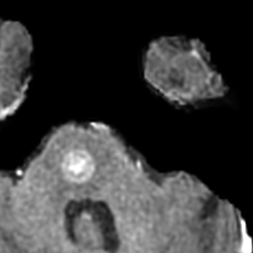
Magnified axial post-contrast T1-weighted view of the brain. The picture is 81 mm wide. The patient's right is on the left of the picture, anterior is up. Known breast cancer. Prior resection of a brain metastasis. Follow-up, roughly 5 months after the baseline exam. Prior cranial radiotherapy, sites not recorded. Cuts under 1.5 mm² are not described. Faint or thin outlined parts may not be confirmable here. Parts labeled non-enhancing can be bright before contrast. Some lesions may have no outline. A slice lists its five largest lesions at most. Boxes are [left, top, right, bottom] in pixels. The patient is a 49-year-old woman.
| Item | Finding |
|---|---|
| Lesion 1 | enhancing metastasis in the brainstem, 12 × 12 mm; box [61, 151, 96, 184] |
| Lesion 2 | enhancing lesion in the left cerebellar hemisphere, 2 mm in the part shown; box [237, 247, 243, 252] |